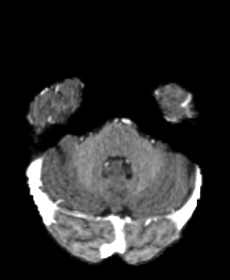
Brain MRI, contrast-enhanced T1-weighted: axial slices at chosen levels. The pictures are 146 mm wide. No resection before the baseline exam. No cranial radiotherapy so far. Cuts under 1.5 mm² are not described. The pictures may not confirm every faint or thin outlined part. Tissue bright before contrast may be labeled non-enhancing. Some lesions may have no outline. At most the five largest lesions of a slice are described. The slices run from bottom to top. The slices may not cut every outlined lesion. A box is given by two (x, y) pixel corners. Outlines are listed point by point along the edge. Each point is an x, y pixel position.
Slice 1: No metastasis recorded here.
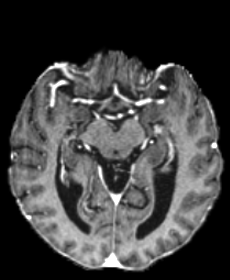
Slice 2: No metastasis recorded here.
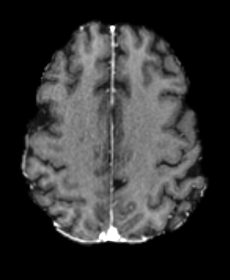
Slice 3: No lesion marked on this slice.
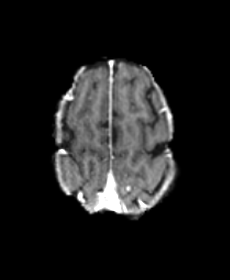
Slice 4: Metastasis in the left frontoparietal region, 5 × 5 mm, outline (125, 186) (131, 186) (131, 192) (125, 192).
Findings: A single metastasis is outlined in the left frontoparietal region: 5 × 5 mm, 0.04 mL.